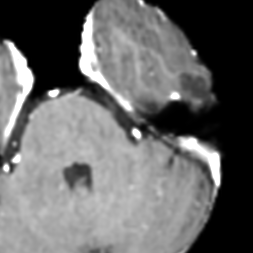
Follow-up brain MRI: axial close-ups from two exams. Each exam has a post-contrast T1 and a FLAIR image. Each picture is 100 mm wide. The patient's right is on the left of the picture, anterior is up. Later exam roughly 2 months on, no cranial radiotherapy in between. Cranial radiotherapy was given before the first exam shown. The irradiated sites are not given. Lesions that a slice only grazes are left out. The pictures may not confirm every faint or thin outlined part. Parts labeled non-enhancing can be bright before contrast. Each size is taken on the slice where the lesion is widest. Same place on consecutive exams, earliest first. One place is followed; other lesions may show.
First exam: surgical cavity.
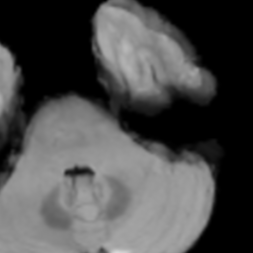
First exam, FLAIR image.
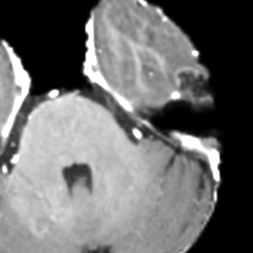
Second exam: 19 mm across, 0.28 mL, faint.
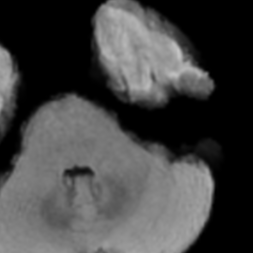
Second exam, FLAIR image.
Findings: Target: enhancing tissue at the cavity margin over the left temporal region. On the second exam, it is visible now (19 mm) and was not on the earlier exam.
Impression: Lesion over the left temporal region: newly visible.